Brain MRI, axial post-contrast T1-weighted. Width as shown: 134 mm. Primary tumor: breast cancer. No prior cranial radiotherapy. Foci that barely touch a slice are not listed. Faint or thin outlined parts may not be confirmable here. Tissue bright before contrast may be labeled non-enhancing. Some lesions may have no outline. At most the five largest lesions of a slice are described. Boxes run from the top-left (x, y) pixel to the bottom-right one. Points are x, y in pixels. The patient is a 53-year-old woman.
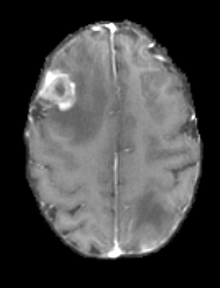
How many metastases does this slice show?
Two: 27 × 24 mm in the right frontal lobe and 11 × 6 mm in the left parieto-occipital region.
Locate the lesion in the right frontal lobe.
Box (38, 69) to (75, 112).